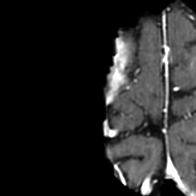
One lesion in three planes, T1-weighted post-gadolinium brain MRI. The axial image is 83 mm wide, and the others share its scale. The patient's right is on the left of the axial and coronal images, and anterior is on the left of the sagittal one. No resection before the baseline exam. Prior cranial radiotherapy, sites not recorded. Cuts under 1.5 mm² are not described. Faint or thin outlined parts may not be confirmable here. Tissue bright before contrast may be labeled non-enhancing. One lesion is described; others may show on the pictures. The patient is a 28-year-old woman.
Axial: 30 × 10 mm.
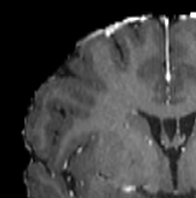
Coronal: 28 mm long and up to 4 mm thick.
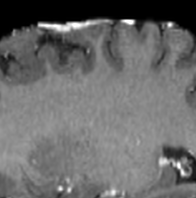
Sagittal: 30 mm long and up to 5 mm thick.
- The images show a sheet-like enhancing lesion over the right frontal region.
- It extends over 30 mm in the axial plane and 12 mm in height; volume 1.1 mL.